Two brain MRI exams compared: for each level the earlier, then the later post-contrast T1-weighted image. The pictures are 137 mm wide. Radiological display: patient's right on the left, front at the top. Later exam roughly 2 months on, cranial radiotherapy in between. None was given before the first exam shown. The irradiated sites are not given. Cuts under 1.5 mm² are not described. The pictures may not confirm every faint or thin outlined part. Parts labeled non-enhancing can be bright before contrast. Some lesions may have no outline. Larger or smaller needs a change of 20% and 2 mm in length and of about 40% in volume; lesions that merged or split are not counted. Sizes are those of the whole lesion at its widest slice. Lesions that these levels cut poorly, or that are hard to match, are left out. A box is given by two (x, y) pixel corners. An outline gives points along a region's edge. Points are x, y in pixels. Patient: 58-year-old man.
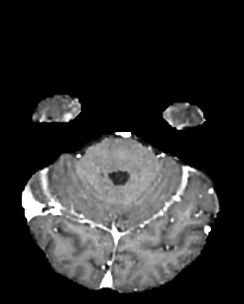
Level 1, earlier: lesion in the right temporal lobe, 8 mm, outline (66, 112) (72, 114) (72, 120) (69, 122) (62, 119) (62, 115).
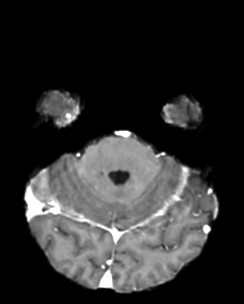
Level 1, later: the lesion in the right temporal lobe is smaller: 4 mm, previously 8 mm (volume 0.16 to 0.04 mL), box (65, 114)-(72, 120).
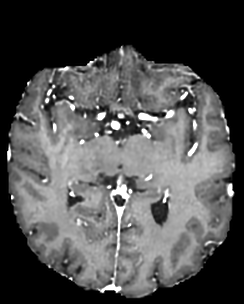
Level 2, earlier: lesion in the right parietal lobe, 5 mm, outline (77, 217) (83, 219) (80, 228) (76, 226).
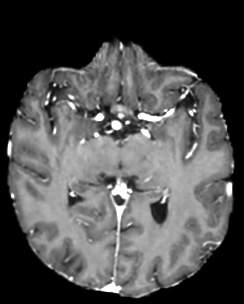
Level 2, later: the lesion in the right parietal lobe is smaller: 3 mm, previously 5 mm (volume 0.05 to 0.01 mL), box (77, 222)-(82, 226).
Outlined metastases on the whole exam: two earlier, two now. Their volume is 0.05 mL, previously 0.21 mL. Among the lesions described: two smaller.